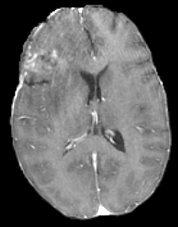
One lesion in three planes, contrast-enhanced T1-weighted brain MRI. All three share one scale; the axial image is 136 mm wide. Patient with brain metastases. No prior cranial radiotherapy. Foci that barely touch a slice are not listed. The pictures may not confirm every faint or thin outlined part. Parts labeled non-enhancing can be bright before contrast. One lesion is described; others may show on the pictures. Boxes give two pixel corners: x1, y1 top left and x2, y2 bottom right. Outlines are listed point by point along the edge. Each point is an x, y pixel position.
Axial: 32 × 14 mm in two parts, parts at box x1=27 y1=52 x2=32 y2=62 and box x1=51 y1=50 x2=68 y2=68.
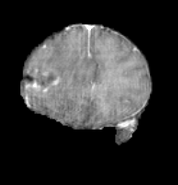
Coronal: 28 × 11 mm in two parts, parts at outline 27,84 33,84 35,86 36,86 38,89 40,90 41,90 42,89 46,89 48,87 49,90 47,91 47,93 42,93 41,91 34,91 30,87 26,87 and box x1=52 y1=75 x2=62 y2=87.
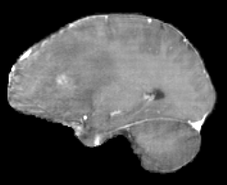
Sagittal: 11 × 10 mm, box x1=56 y1=74 x2=69 y2=87.
- There is enhancement along the surgical cavity in the right cerebral hemisphere.
- It extends over 32 mm in the axial plane and 15 mm in height; volume 0.75 mL.